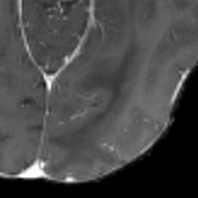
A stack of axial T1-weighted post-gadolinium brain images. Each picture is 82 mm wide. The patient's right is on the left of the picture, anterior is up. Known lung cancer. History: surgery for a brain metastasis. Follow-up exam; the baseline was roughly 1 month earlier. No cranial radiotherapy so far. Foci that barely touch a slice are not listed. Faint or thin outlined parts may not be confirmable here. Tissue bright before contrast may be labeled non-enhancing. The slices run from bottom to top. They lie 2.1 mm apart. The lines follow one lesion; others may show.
Slice 1: the lesion has no outline here.
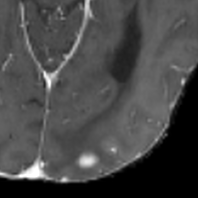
Slice 2: 9 × 7 mm.
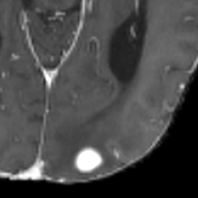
Slice 3: 13 × 11 mm.
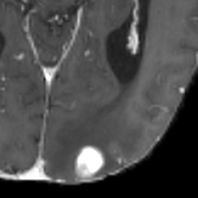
Slice 4: 16 × 12 mm.
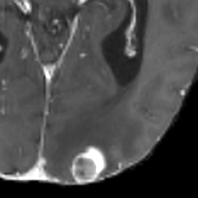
Slice 5: 18 × 14 mm, with a non-enhancing core.
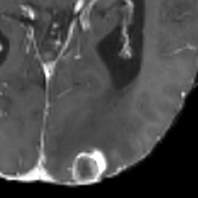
Slice 6: 18 × 15 mm, with a non-enhancing core.
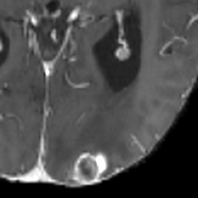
Slice 7: 18 × 14 mm, with a non-enhancing core.
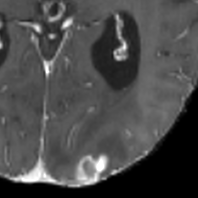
Slice 8: 17 × 12 mm.
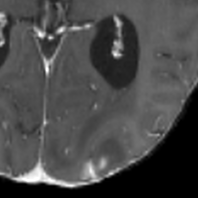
Slice 9: 14 × 10 mm.
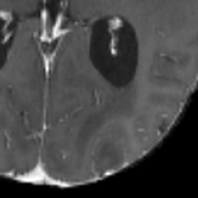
Slice 10: the lesion has no outline here.
{"lesion": "enhancing metastasis in the left parieto-occipital region", "size": "18 × 15 mm axial, 17 mm high, 2.1 mL", "non-enhancing core": "15%"}